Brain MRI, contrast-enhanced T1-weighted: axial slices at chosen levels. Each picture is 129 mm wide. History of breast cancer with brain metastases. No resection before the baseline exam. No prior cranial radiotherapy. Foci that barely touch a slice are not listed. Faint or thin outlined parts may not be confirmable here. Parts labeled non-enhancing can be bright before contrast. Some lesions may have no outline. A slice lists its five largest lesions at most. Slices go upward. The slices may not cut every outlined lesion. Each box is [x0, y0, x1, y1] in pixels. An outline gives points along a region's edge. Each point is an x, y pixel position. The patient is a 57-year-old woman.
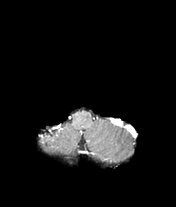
Slice 1: No metastasis is outlined at this level.
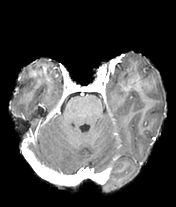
Slice 2: Enhancing nodule in the right temporal lobe, 3 mm, box [55, 74, 59, 77].
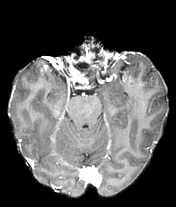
Slice 3: Enhancing lesion in the right temporal lobe, 5 mm, box [43, 65, 48, 71].
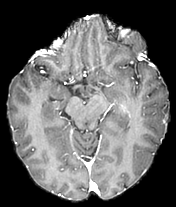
Slice 4: No lesion marked on this slice.
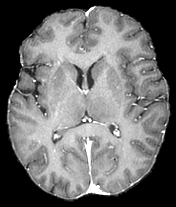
Slice 5: Metastasis in the right fronto-insular region, 3 mm, box [41, 79, 45, 82].
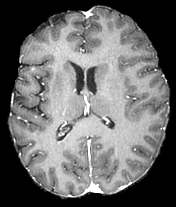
Slice 6: Enhancing metastasis in the right frontal lobe, 3 mm, box [31, 67, 35, 71]; metastasis in the right temporoparietal region, 3 mm, box [34, 115, 38, 118].
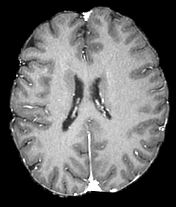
Slice 7: Enhancing lesion in the right temporoparietal region, 4 mm, box [20, 122, 24, 126]; enhancing lesion in the right frontal lobe, 2 mm, box [45, 68, 48, 71]; lesion in the right cerebral hemisphere, 5 × 4 mm, box [46, 116, 52, 122].
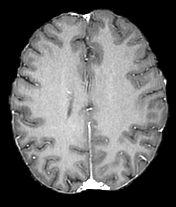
Slice 8: No metastasis is outlined at this level.
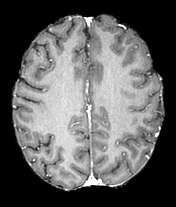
Slice 9: Enhancing lesion in the right frontal lobe, 4 mm, box [49, 27, 52, 32].
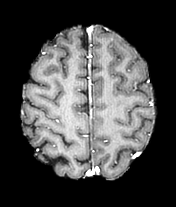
Slice 10: Poorly enhancing lesion in the right frontoparietal region, 3 mm, box [81, 126, 85, 129].
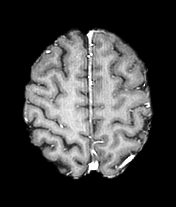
Slice 11: Enhancing metastasis in the right frontoparietal region, 2 mm, box [80, 128, 82, 131].
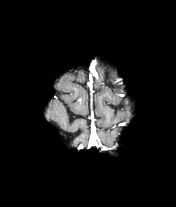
Slice 12: Metastasis in the right frontal lobe, 4 mm, box [77, 98, 82, 102].
Findings: Outlined metastases on these slices: 12. The largest by volume lies in the right temporal lobe and measures 5 mm.
Impression: Multiple brain metastases.